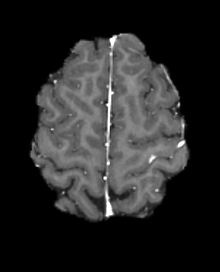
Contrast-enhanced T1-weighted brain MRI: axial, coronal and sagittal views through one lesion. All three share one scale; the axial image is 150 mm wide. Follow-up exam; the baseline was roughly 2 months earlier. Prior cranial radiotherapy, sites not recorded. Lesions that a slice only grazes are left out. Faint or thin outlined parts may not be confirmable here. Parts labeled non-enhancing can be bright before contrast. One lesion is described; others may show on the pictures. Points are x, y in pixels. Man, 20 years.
Axial: 9 × 5 mm, (153, 156).
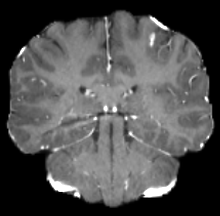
Coronal: 11 × 5 mm, (151, 36).
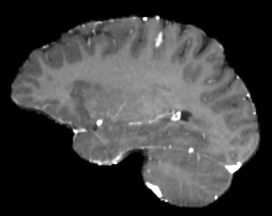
Sagittal: 12 × 6 mm, (158, 39).
The images show an enhancing nodule in the left frontoparietal region. It measures 9 × 5 mm in the axial plane and 12 mm in total height, with a volume of 0.16 mL.